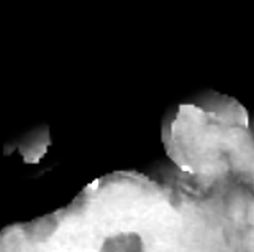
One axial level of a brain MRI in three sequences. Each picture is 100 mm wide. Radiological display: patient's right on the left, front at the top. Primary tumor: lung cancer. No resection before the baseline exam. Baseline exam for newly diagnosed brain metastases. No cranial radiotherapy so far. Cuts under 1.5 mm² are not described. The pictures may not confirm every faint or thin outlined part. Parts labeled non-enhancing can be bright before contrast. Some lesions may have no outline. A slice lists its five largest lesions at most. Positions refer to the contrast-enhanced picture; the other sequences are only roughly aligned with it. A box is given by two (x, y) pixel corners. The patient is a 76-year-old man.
Pre-contrast T1-weighted image.
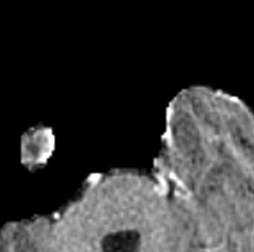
Post-contrast T1-weighted image.
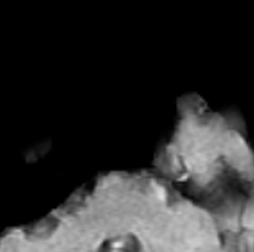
FLAIR image.
A metastasis, 9 × 6 mm, lies in the left posterior fossa. T2/FLAIR-bright signal of 4 mm, in keeping with edema, is outlined beside it. Location in the picture: box (153, 173)-(169, 194).